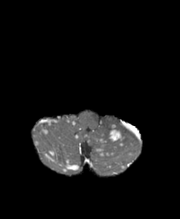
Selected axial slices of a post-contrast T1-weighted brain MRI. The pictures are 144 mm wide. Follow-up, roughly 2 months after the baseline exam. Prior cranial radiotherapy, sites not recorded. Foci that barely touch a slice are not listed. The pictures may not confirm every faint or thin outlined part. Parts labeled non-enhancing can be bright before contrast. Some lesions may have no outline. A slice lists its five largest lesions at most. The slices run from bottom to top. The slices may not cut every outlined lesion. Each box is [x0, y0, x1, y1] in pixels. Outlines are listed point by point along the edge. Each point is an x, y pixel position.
Slice 1: Enhancing nodule in the right cerebellar hemisphere, 4 mm; sheet-like enhancing lesion over the right cerebellar hemisphere, 8 × 6 mm; sheet-like enhancing lesion over the right cerebellar hemisphere, 30 mm from end to end in two parts; enhancing lesion in the left cerebellar hemisphere, 24 × 14 mm in seven parts; enhancing lesion in the left cerebellar hemisphere, 15 × 11 mm in two parts (16 outlined lesions in all).
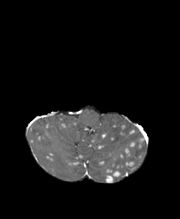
Slice 2: Sheet-like enhancing lesion over the right cerebellar hemisphere, 30 mm from end to end in six parts; sheet-like enhancing lesion over the right cerebellar hemisphere, 28 mm from end to end in three parts; metastasis in the left cerebellar hemisphere, 32 × 13 mm in six parts; sheet-like enhancing lesion over the left cerebellar hemisphere, 14 mm from end to end in three parts; enhancing metastasis in the left cerebellar hemisphere, 17 × 7 mm in three parts (20 outlined lesions in all).
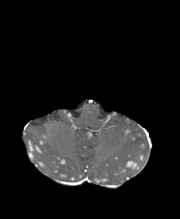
Slice 3: Sheet-like enhancing lesion over the right cerebellar hemisphere, 32 mm from end to end in three parts; plaque-like enhancing deposit over the right cerebellar hemisphere, 10 mm from end to end in two parts; metastatic lesion in the right cerebellar hemisphere, 12 × 4 mm in two parts; plaque-like enhancing deposit over the left cerebellar hemisphere, 27 mm from end to end in four parts; metastasis in the left cerebellar hemisphere, 12 × 8 mm (20 outlined lesions in all).
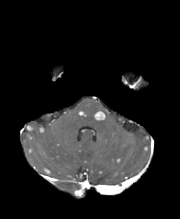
Slice 4: Enhancing nodule in the right cerebellar hemisphere, 7 × 5 mm; thin, surface-based enhancing metastasis over the right cerebellar hemisphere, 24 mm from end to end in three parts; enhancing lesion near the midline, 8 × 8 mm; enhancing metastasis in the brainstem, 7 × 4 mm; metastasis in the left posterior fossa, 10 × 8 mm (21 outlined lesions in all).
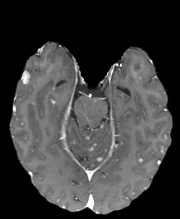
Slice 5: Enhancing lesion in the right temporal lobe, 12 × 8 mm; enhancing lesion in the cerebellum near the midline, 8 × 4 mm; metastasis near the tentorium on the left, 5 × 4 mm; enhancing lesion in the left temporal lobe, 4 mm; enhancing lesion in the left temporal lobe, 6 × 4 mm (17 outlined lesions in all).
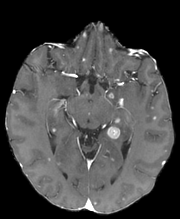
Slice 6: Enhancing nodule in the right temporal lobe, 4 mm; metastatic lesion in the left temporo-occipital region, 12 × 11 mm; metastatic lesion in the left cerebral hemisphere, 7 × 5 mm; metastasis in the left cerebral hemisphere, 5 × 4 mm; metastasis in the left cerebral hemisphere, 8 × 6 mm (16 outlined lesions in all).
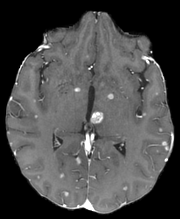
Slice 7: Enhancing lesion in the right cerebral hemisphere, 6 × 4 mm; enhancing metastasis in the right parieto-occipital region, 6 × 5 mm; metastasis on the left, 13 × 10 mm; metastatic lesion in the left cerebral hemisphere, 5 × 5 mm; enhancing metastasis in the left temporal lobe, 8 × 4 mm in two parts (13 outlined lesions in all).
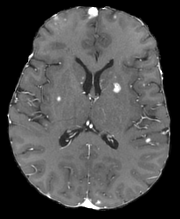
Slice 8: Metastasis in the right deep gray matter, 5 mm; metastatic lesion in the right frontal lobe, 9 × 8 mm; enhancing metastasis in the left parieto-occipital region, 6 × 4 mm; enhancing lesion in the left deep gray matter, 10 × 8 mm; enhancing metastasis in the left temporoparietal region, 5 mm (12 outlined lesions in all).
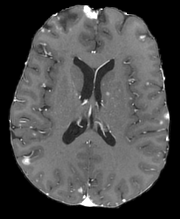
Slice 9: Enhancing lesion in the right temporoparietal region, 8 × 7 mm; enhancing lesion in the right frontal lobe, 14 × 7 mm; lesion in the left deep gray matter, 6 × 3 mm; metastasis in the left frontal lobe, 6 × 5 mm; enhancing lesion in the left frontoparietal region, 7 × 6 mm (18 outlined lesions in all).
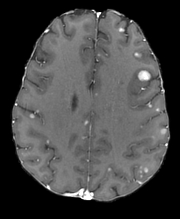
Slice 10: Enhancing metastasis in the right parietal lobe, 5 × 4 mm; enhancing nodule in the left frontal lobe, 5 mm; enhancing nodule in the left frontal lobe, 7 × 4 mm; metastasis in the left frontal lobe, 12 × 10 mm; metastasis in the left parietal lobe, 6 × 5 mm (18 outlined lesions in all).
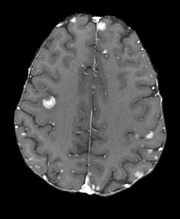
Slice 11: Enhancing lesion in the right frontal lobe, 12 × 10 mm; metastasis in the right frontal lobe, 5 × 5 mm; enhancing nodule in the paramedian frontal region, 9 × 8 mm; metastasis in the left parietal lobe, 7 × 6 mm; enhancing lesion in the left parietal lobe, 7 × 5 mm (22 outlined lesions in all).
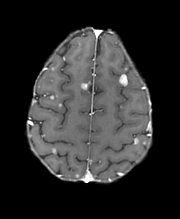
Slice 12: Enhancing nodule in the right parietal lobe, 6 × 5 mm; metastasis in the right parietal lobe, 5 mm; enhancing lesion in the right frontal lobe, 8 × 7 mm; metastasis in the left frontal lobe, 11 × 8 mm; enhancing lesion in the left frontoparietal region, 7 × 5 mm (21 outlined lesions in all).
- Outlined metastases on these slices: 192.
- The largest by volume, 30 × 15 mm, is over the right cerebellar hemisphere.